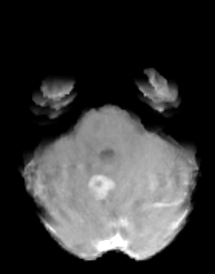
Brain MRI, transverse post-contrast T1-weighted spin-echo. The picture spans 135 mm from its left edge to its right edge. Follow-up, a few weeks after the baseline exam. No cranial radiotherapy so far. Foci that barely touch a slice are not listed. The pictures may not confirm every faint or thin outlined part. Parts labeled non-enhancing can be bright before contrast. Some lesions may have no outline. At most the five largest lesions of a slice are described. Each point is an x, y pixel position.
An enhancing lesion, 18 × 16 mm, lies in the right cerebellar hemisphere. A small part of it does not enhance. In the picture: (99, 188).